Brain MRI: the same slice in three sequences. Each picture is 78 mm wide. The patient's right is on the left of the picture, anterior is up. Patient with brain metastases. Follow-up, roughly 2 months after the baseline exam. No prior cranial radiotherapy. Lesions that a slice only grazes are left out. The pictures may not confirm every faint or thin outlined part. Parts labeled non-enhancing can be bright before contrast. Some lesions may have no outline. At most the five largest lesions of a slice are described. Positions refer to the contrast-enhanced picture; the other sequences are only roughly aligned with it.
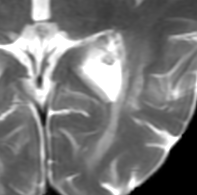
T2-weighted image.
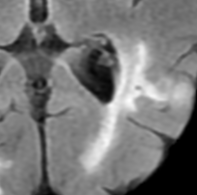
T2 FLAIR image.
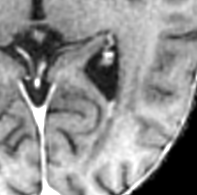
T1-weighted post-gadolinium image.
{"lesion 1": "metastasis in the left parieto-occipital region, 5 × 3 mm, edema 56 × 31 mm"}